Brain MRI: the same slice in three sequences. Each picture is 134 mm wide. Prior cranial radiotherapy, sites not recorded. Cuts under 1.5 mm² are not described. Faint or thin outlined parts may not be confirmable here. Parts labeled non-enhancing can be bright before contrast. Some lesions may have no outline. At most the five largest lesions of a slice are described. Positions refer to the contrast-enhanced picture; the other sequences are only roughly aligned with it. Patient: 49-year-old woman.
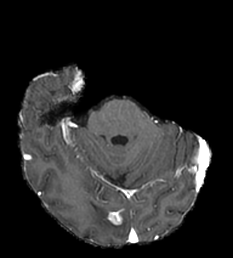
T1-weighted post-gadolinium image.
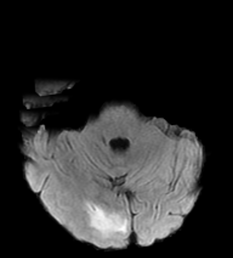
FLAIR image.
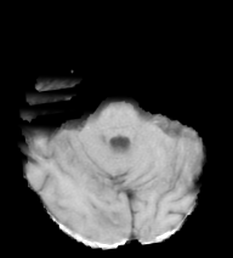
Unenhanced T1-weighted image.
A metastasis, 10 × 9 mm, lies in the right occipital lobe. T2/FLAIR-bright signal around it, in keeping with edema, spans 29 × 20 mm.